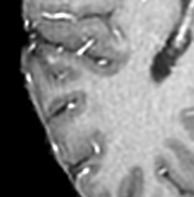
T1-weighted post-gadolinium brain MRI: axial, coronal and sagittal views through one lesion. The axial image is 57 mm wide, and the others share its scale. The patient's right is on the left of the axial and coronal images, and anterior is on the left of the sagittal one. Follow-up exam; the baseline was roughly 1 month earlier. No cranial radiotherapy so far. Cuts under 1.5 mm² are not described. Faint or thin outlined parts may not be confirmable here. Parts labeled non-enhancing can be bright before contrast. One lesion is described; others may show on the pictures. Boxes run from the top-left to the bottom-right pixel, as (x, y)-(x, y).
Axial: 5 mm, faint, box (112, 38)-(126, 54).
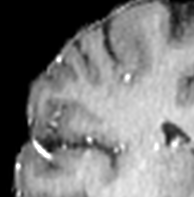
Coronal: 4 mm, faint, box (112, 133)-(126, 143).
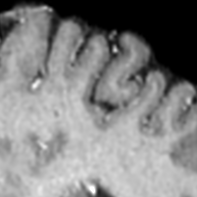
Sagittal: 5 mm, faint, box (38, 133)-(54, 143).
Findings: There is a metastasis in the right cerebral hemisphere. It measures 5 mm in the axial plane and 3 mm in total height, with a volume of 0.03 mL.